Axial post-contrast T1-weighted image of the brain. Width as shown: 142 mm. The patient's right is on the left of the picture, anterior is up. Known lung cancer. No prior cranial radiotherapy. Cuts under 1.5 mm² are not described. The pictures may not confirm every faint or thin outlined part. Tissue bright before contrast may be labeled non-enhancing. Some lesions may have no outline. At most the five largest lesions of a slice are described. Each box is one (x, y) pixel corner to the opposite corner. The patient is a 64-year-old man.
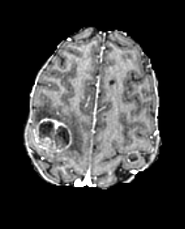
In the right frontoparietal region there is a ring-enhancing lesion, 31 × 29 mm. It is partly non-enhancing. In the picture: box (35, 117) to (73, 157). In the left frontoparietal region there is a metastatic lesion, 12 × 12 mm. In the picture: box (128, 150) to (141, 165).